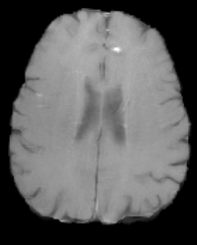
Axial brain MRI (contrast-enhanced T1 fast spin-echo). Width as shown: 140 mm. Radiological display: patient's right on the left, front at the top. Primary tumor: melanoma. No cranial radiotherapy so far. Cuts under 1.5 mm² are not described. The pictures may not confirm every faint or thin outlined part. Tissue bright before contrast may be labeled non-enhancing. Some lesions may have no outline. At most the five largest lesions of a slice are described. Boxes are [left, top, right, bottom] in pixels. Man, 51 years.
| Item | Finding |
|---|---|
| Lesion 1 | ring-enhancing metastasis in the left frontal lobe, 7 × 5 mm, non-enhancing center; box [113, 45, 122, 52] |